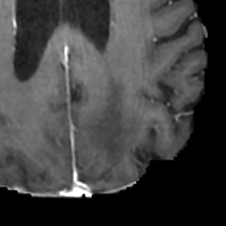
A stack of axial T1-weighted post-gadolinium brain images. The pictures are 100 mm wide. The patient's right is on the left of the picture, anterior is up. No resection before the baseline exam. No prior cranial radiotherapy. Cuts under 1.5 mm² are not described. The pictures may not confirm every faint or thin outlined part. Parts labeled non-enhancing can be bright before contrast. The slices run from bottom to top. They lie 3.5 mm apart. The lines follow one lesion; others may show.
Slice 1: the lesion has no outline here.
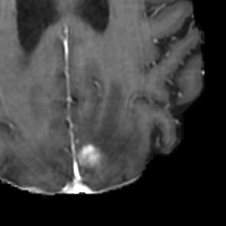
Slice 2: 12 × 11 mm.
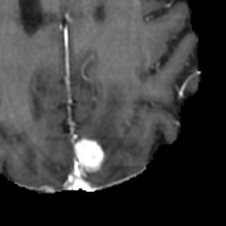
Slice 3: 17 × 14 mm.
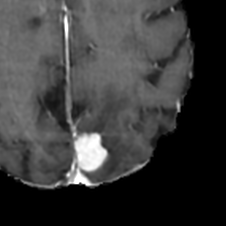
Slice 4: 19 × 17 mm.
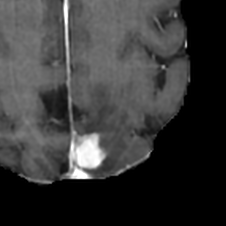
Slice 5: 18 × 16 mm.
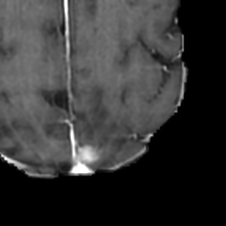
Slice 6: 10 × 8 mm.
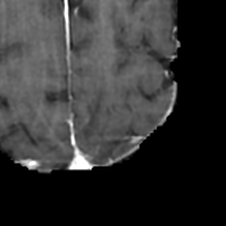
Slice 7: the lesion has no outline here.
The images show an enhancing metastasis in the left parietal lobe. Overall size: 19 × 17 mm axially, 18 mm craniocaudally; volume 2.6 mL.